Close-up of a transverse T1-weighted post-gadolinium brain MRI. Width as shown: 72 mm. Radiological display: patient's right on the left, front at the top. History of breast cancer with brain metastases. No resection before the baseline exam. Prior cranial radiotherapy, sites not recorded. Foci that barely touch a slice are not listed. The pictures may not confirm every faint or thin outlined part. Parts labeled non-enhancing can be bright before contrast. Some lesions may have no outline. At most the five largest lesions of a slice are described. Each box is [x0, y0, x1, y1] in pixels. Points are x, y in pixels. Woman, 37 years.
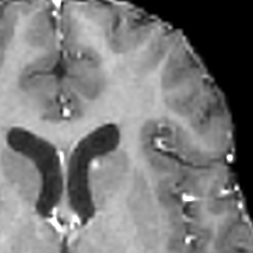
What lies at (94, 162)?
In the left cerebral hemisphere there is an enhancing nodule, 3 mm.
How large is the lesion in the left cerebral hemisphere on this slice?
About 3 mm.